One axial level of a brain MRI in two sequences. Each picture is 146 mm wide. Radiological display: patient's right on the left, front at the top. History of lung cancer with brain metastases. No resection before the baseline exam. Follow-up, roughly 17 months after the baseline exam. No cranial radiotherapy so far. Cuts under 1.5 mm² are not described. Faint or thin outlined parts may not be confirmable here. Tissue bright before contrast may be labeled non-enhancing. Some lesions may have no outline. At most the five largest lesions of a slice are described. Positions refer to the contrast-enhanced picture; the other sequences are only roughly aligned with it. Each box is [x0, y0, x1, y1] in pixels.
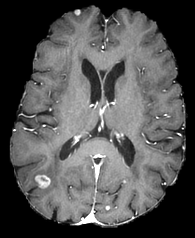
Post-contrast T1-weighted image.
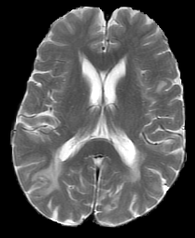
T2-weighted image.
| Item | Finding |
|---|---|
| Lesions on this slice | 5 |
| Lesion 1 | enhancing lesion in the right temporoparietal region, 13 × 11 mm, non-enhancing center, edema 37 × 24 mm; box [35, 174, 51, 189] |
| Lesion 2 | poorly enhancing lesion in the right occipital lobe, 2 mm; box [64, 219, 66, 221] |
| Lesion 3 | enhancing metastasis in the right frontal lobe, 6 × 5 mm, edema 10 × 9 mm; box [74, 9, 80, 16] |
| Lesion 4 | enhancing lesion in the left occipital lobe, 5 × 4 mm, edema 6 × 3 mm beside it; box [105, 205, 110, 211] |
| Lesion 5 | enhancing metastasis in the left parieto-occipital region, 3 mm; box [122, 180, 126, 183] |